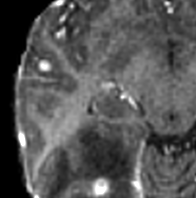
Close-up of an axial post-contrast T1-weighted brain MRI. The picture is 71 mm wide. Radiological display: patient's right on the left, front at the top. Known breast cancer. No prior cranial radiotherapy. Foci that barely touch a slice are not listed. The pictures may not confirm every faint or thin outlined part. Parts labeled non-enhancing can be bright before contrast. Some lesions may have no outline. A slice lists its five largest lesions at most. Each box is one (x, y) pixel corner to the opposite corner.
{"lesion 1": "metastasis in the right temporal lobe, 6 × 4 mm; box (38, 59) to (52, 71)", "lesion 2": "enhancing lesion in the right temporo-occipital region, 9 × 8 mm in the part shown; box (90, 175) to (112, 197)"}